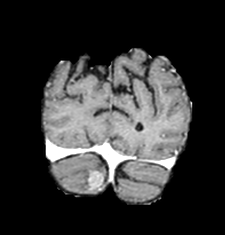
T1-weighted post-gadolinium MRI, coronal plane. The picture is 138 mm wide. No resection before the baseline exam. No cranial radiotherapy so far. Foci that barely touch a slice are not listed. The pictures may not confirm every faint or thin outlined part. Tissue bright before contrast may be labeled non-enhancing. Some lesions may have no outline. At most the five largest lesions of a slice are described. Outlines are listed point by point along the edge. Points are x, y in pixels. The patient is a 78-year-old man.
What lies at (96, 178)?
A metastatic lesion in the right cerebellar hemisphere measures 12 × 10 mm.
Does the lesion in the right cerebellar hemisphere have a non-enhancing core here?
No non-enhancing core is outlined in it.
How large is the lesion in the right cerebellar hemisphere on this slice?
About 12 × 10 mm.